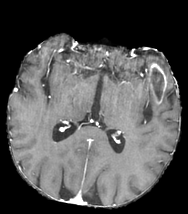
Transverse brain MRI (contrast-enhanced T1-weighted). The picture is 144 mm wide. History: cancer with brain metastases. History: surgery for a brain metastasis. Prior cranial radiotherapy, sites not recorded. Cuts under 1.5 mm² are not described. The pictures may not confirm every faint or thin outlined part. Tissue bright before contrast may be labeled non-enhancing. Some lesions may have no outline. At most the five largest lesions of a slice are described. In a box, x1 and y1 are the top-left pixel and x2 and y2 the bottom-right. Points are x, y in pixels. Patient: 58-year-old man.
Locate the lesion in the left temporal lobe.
Box x1=148 y1=62 x2=168 y2=106.
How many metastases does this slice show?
One: 34 × 16 mm in the left temporal lobe.
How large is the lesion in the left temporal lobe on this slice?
About 34 × 16 mm.